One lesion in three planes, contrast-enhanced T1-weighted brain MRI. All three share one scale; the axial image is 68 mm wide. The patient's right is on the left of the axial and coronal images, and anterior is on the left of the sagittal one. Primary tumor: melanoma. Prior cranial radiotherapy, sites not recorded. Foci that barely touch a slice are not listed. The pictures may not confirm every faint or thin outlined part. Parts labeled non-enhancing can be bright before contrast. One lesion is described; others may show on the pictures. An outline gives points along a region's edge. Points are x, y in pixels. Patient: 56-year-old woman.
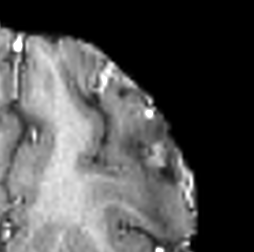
Axial: 8 × 5 mm, outline (158, 140) (164, 142) (164, 165) (148, 167) (146, 159) (155, 153) (153, 145).
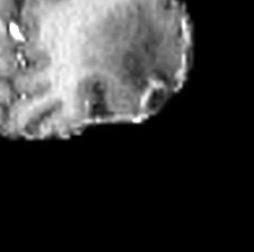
Coronal: 9 × 4 mm, outline (149, 78) (164, 81) (164, 87) (154, 90) (154, 94) (149, 98) (145, 109) (142, 109) (140, 107) (140, 98) (145, 94).
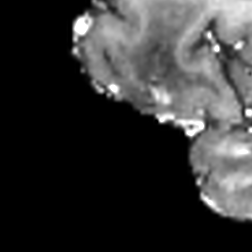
Sagittal: 6 × 5 mm, outline (162, 85) (167, 87) (169, 106) (157, 104) (151, 95) (152, 88).
The images show enhancing tissue at the cavity margin in the left frontal lobe. It extends over 8 mm in the axial plane and 8 mm in height; volume 0.11 mL.